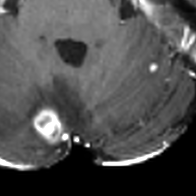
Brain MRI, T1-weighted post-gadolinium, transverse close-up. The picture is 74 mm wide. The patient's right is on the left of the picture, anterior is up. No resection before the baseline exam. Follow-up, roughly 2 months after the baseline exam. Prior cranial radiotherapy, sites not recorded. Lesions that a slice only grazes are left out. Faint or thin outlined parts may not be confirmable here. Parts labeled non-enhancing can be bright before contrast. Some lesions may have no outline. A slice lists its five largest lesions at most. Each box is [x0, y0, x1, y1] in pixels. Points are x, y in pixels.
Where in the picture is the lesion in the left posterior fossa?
Box [150, 62, 158, 73].
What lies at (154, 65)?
An enhancing metastasis, 5 mm, lies in the left posterior fossa.